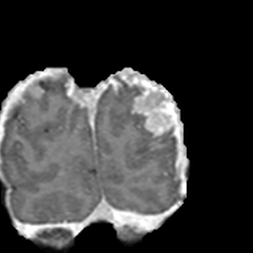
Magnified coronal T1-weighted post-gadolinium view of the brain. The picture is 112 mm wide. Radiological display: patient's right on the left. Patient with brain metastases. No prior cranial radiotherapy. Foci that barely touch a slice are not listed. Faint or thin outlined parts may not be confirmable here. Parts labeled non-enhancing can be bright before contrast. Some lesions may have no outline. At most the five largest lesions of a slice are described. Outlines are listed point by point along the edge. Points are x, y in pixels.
A thin, surface-based enhancing metastasis over the right parieto-occipital region measures 56 mm from end to end in three parts in the part shown. In the picture: parts at outline (46, 68) (68, 68) (68, 72) (64, 73) (56, 80) (50, 76) (47, 76) (37, 81) (36, 82) (44, 90) (39, 98) (30, 97) (27, 90) (22, 95) (21, 100) (11, 106) (3, 125) (5, 135) (0, 144) (0, 112) (3, 107) (3, 100) (20, 80) (24, 80) (28, 75) and outline (0, 171) (3, 173) (3, 177) (0, 177) and outline (69, 81) (71, 93) (67, 95) (65, 83). There is a thin, surface-based enhancing metastasis over the left cerebral hemisphere, measuring 62 mm from end to end in two parts. Location in the picture: parts at outline (111, 80) (116, 80) (118, 82) (120, 82) (121, 83) (121, 86) (117, 90) (114, 90) (113, 86) (109, 83) (109, 81) and outline (123, 68) (145, 74) (172, 94) (184, 129) (182, 142) (188, 158) (186, 193) (180, 192) (182, 182) (175, 166) (175, 127) (161, 136) (146, 130) (146, 117) (132, 113) (134, 99) (144, 93) (145, 88) (134, 84) (131, 76) (122, 80) (116, 72).